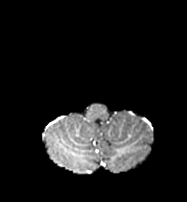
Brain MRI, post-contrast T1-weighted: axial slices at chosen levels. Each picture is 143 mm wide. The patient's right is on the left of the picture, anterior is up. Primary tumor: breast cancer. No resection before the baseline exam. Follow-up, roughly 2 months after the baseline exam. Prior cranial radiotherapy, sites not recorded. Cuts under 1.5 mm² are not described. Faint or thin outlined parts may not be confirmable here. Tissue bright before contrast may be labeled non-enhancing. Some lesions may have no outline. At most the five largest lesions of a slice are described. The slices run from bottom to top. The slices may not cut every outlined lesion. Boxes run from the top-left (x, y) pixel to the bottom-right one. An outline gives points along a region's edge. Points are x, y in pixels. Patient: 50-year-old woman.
Slice 1: Enhancing metastasis in the left cerebellar hemisphere, 4 mm.
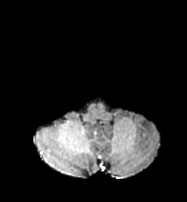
Slice 2: Lesion in the left cerebellar hemisphere, 4 mm, box (141, 132) to (146, 137).
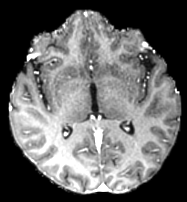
Slice 3: Faint lesion in the right deep gray matter, 5 mm, box (67, 75) to (72, 79).
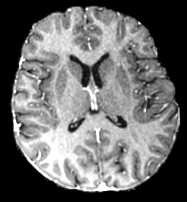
Slice 4: Poorly enhancing lesion in the left deep gray matter, 5 mm, box (116, 61) to (121, 67).
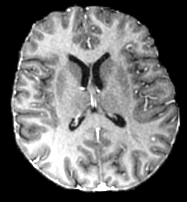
Slice 5: Poorly enhancing lesion in the left temporoparietal region, 5 mm, box (151, 137) to (155, 142).
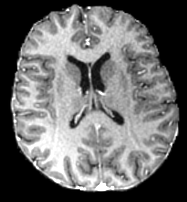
Slice 6: Poorly enhancing lesion in the left temporoparietal region, 4 mm, box (151, 137) to (155, 142).
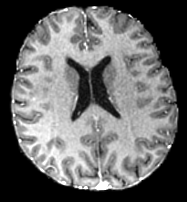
Slice 7: Lesion in the right frontoparietal region, 4 mm, box (32, 97) to (37, 101).
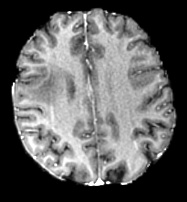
Slice 8: Enhancing metastasis in the left frontal lobe, 4 mm.
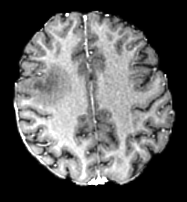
Slice 9: Enhancing metastasis in the right frontoparietal region, 5 mm; enhancing nodule in the right frontal lobe, 4 mm.
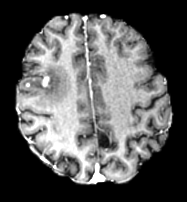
Slice 10: Metastasis in the right frontal lobe, 5 × 5 mm; metastasis in the right frontal lobe, 4 mm; enhancing lesion in the right frontal lobe, 11 × 9 mm.
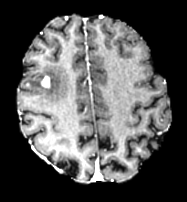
Slice 11: Enhancing metastasis in the right frontal lobe, 4 mm; metastasis in the right frontal lobe, 12 × 10 mm.
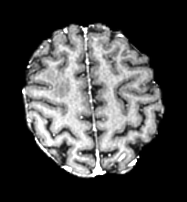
Slice 12: Enhancing metastasis in the left parietal lobe, 9 × 4 mm.
Outlined metastases on these slices: 12. The largest by volume lies in the right frontal lobe and measures 12 × 10 mm.